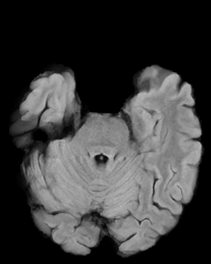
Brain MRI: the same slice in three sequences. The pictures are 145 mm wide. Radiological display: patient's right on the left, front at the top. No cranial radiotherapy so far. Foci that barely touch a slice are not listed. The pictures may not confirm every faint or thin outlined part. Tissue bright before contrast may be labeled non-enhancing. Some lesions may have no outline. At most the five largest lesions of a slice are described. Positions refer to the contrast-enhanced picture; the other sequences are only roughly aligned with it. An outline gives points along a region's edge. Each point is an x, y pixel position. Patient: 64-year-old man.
FLAIR image.
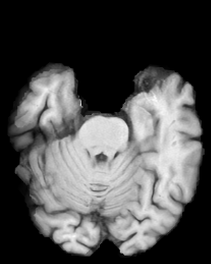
Pre-contrast T1-weighted image.
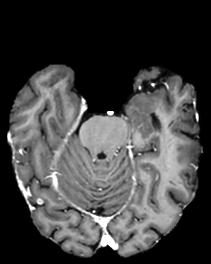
Post-contrast T1-weighted image.
Findings: An enhancing metastasis near the tentorium on the right measures 6 × 6 mm. Position: outline (40, 197) (45, 201) (44, 203) (44, 204) (43, 204) (42, 205) (38, 205) (36, 203) (36, 199) (37, 199) (38, 198) (39, 198).
Impression: Enhancing nodule near the tentorium on the right.